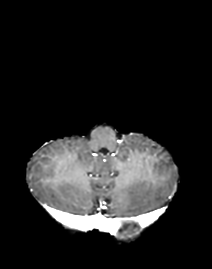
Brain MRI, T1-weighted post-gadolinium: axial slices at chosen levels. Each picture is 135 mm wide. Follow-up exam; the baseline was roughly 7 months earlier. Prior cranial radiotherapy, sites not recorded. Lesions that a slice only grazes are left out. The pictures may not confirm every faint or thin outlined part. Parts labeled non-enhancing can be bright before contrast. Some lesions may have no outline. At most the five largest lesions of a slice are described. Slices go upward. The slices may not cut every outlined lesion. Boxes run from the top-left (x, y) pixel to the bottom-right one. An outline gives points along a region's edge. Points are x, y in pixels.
Slice 1: No metastasis recorded here.
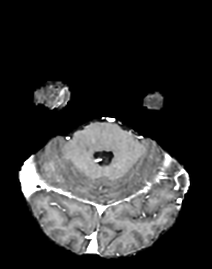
Slice 2: Enhancing lesion in the right temporal lobe, 2 mm, box (57, 102) to (60, 104).
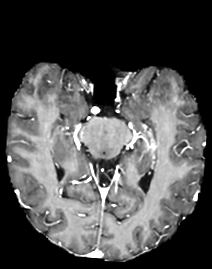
Slice 3: No lesion marked on this slice.
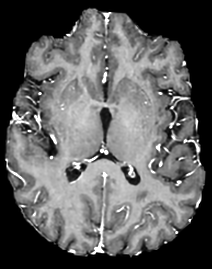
Slice 4: No metastasis recorded here.
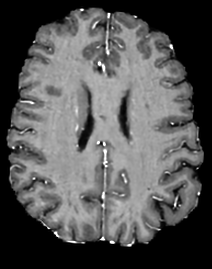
Slice 5: No lesion marked on this slice.
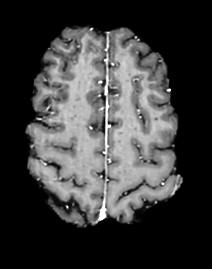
Slice 6: No metastasis is outlined at this level.
One metastasis of 2 mm (0.008 mL) lies in the right temporal lobe.